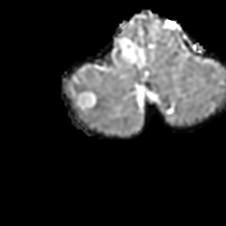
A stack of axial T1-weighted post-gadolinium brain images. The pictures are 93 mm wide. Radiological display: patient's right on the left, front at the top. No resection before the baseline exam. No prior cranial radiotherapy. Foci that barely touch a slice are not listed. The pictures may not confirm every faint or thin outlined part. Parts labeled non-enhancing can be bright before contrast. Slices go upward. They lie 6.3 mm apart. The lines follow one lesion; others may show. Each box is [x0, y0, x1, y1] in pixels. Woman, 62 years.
Slice 1: 10 × 9 mm, box [75, 89, 99, 111].
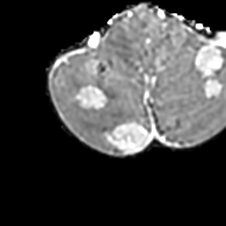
Slice 2: 36 × 16 mm in two parts, parts at box [75, 87, 106, 109] and box [108, 121, 150, 155].
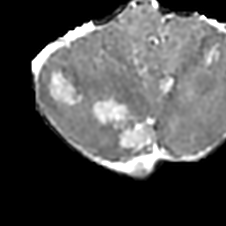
Slice 3: 30 × 18 mm, box [88, 98, 154, 152].
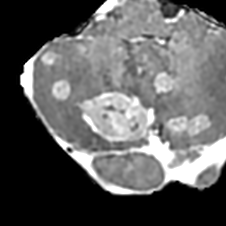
Slice 4: 34 × 23 mm, with a non-enhancing core, box [80, 92, 157, 145].
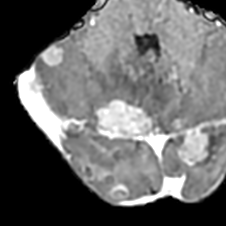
Slice 5: 25 × 18 mm, box [93, 98, 153, 141].
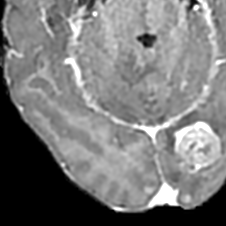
Slice 6: the lesion has no outline here.
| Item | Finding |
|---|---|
| Lesion | enhancing lesion in the right cerebellar hemisphere |
| Size | 36 × 16 mm axial, 33 mm high, 9.1 mL |
| Non-enhancing core | 5% |